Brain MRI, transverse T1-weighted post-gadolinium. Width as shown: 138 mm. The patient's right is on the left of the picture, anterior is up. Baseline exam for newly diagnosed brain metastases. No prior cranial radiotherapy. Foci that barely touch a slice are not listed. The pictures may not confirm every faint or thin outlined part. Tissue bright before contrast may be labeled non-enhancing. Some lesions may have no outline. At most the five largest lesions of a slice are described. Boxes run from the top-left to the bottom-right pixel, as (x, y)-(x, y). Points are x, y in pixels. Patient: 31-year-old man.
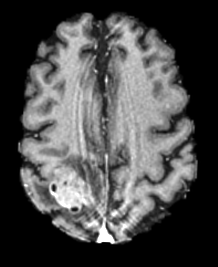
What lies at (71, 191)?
In the right frontoparietal region there is a metastasis, 33 × 24 mm. It is partly non-enhancing.
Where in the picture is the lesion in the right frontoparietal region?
Box (49, 167)-(95, 215).